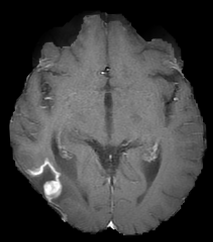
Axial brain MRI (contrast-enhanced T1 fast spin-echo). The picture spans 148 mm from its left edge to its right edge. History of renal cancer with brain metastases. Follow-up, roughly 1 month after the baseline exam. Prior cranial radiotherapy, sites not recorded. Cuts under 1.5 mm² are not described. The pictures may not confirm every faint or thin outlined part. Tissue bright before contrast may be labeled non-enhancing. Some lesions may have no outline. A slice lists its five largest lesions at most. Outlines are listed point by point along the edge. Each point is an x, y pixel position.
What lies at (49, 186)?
Enhancement along the surgical cavity in the right cerebral hemisphere measures 29 mm long and up to 10 mm thick.
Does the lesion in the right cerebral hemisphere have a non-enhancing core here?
No non-enhancing core is outlined in it.
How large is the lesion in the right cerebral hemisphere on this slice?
About 29 mm long and up to 10 mm thick.